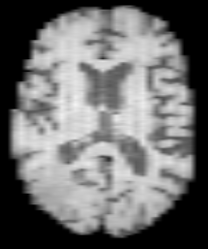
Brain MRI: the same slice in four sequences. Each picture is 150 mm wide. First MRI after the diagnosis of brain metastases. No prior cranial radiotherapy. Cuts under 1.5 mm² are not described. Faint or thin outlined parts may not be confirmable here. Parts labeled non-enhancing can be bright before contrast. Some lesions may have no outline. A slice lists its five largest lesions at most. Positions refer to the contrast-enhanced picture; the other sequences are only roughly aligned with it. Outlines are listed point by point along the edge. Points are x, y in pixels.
Pre-contrast T1-weighted image.
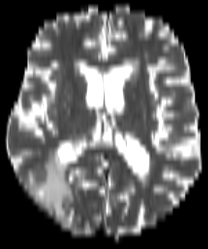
T2-weighted image.
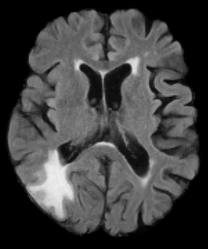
T2 FLAIR image.
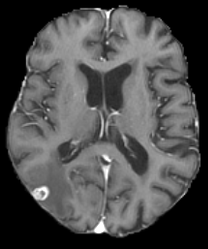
Contrast-enhanced T1-weighted image.
In the right parieto-occipital region there is a metastasis, 14 × 11 mm. Its center does not enhance. Surrounding edema measures 50 × 34 mm on this slice. In the picture: outline 42,185 46,185 49,187 49,197 45,201 37,201 32,197 30,191 32,191 34,188 38,188.